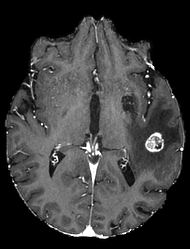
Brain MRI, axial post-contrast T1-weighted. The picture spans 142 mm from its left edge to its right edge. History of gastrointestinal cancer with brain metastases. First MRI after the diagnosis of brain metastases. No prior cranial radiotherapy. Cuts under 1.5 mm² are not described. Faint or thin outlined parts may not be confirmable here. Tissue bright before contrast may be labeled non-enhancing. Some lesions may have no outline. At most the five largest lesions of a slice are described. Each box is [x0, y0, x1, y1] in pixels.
There is an enhancing metastasis in the left temporal lobe, measuring 17 × 14 mm. It has a non-enhancing center. In the picture: box [145, 132, 165, 152].